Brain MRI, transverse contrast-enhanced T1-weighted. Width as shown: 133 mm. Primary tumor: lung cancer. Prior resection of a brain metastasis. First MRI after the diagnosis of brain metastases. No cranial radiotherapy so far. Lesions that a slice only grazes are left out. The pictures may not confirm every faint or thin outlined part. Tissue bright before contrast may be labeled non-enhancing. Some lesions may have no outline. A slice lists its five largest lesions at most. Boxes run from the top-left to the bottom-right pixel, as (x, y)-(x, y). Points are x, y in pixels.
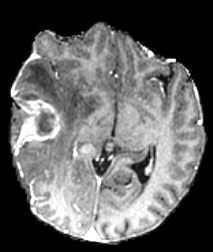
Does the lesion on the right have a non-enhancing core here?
No non-enhancing core is outlined in it.
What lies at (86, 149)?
There is an enhancing lesion on the right, measuring 8 × 7 mm.
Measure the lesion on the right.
About 8 × 7 mm.